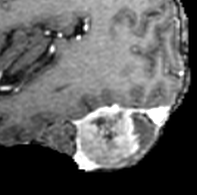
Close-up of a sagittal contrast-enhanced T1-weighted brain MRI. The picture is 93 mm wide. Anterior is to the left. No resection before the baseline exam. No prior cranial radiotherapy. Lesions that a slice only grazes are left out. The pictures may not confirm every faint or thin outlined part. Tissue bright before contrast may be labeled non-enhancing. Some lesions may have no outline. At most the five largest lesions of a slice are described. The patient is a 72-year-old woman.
An enhancing metastasis, 32 × 27 mm, lies near the tentorium on the right. It has a non-enhancing center.